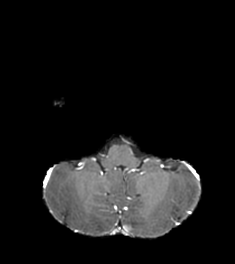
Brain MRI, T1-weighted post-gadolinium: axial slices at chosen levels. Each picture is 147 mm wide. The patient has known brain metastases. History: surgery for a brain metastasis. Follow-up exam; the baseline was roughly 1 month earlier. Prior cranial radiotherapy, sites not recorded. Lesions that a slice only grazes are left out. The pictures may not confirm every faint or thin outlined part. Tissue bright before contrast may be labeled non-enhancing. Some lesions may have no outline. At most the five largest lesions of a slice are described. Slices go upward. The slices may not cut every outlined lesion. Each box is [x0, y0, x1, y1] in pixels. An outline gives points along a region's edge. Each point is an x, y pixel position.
Slice 1: Enhancing lesion in the cerebellum near the midline, 7 × 5 mm, (127, 228).
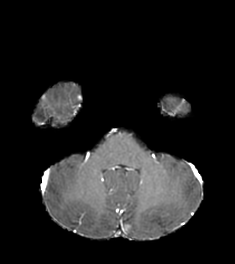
Slice 2: Metastasis at the surface of the right temporal lobe, 5 mm, (80, 97); enhancing metastasis in the cerebellum near the midline, 5 mm, (127, 226).
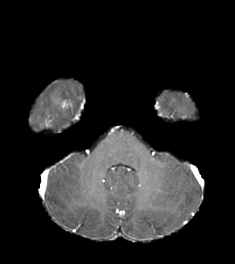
Slice 3: Enhancing nodule in the right temporal lobe, 9 × 7 mm, (65, 104).
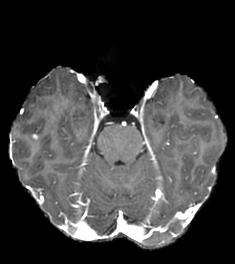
Slice 4: Enhancing nodule in the right temporal lobe, 5 × 4 mm, (34, 136).
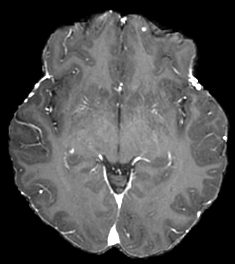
Slice 5: Enhancing nodule in the left frontal lobe, 4 mm, (143, 28).
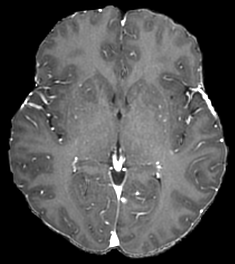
Slice 6: Enhancing metastasis in the paramedian parieto-occipital region, 6 × 5 mm, (124, 200); lesion in the left cerebral hemisphere, 4 mm, (170, 151).
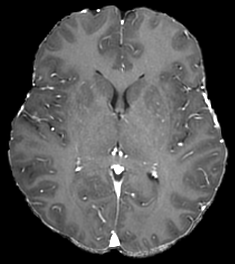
Slice 7: Lesion in the right cerebral hemisphere, 3 mm, (35, 113).
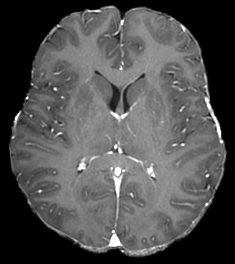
Slice 8: Lesion in the right cerebral hemisphere, 3 mm, (41, 207).
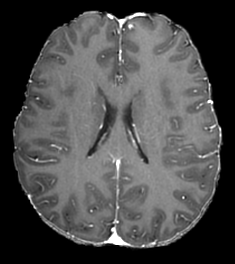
Slice 9: Metastasis in the paramedian frontal region, 5 mm, (130, 26).
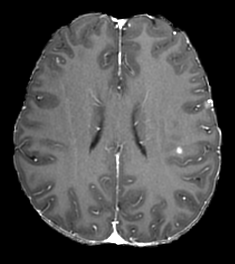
Slice 10: Metastasis in the right frontal lobe, 3 mm, (57, 61); enhancing lesion in the left parietal lobe, 6 × 5 mm, (179, 150); enhancing nodule in the left frontal lobe, 6 × 6 mm, (207, 105).
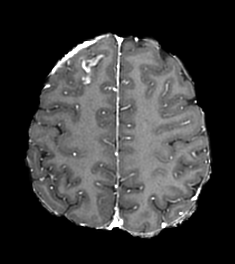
Slice 11: Enhancing tissue at the cavity margin in the right frontal lobe, 22 × 10 mm in three parts, parts at (88, 71) and (81, 78) and (84, 84); surgical cavity in the right frontal lobe, 10 × 4 mm; parts at (85, 80) and (88, 64) and (99, 59).
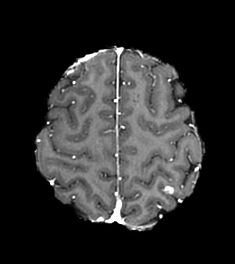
Slice 12: Enhancement along the surgical cavity in the right frontal lobe, 3 mm, (86, 66); enhancing lesion in the left parietal lobe, 8 × 6 mm, (168, 189); surgical cavity in the right frontal lobe, 9 × 4 mm; (91, 72).
{"metastases": "14, total 0.86 mL", "largest by volume": "9 × 7 mm in the right temporal lobe", "compartments": "13 supratentorial, 1 infratentorial", "cavity": "in the right frontal lobe, 23 × 12 mm, with 0.61 mL of enhancing tissue at its margin"}